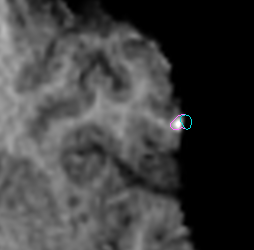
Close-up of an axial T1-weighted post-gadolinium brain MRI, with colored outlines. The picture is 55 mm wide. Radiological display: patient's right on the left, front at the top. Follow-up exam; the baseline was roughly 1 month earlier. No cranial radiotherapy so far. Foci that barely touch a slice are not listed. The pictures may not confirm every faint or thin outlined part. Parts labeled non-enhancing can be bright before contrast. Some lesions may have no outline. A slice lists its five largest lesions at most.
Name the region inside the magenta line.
A metastasis, 5 mm, lies at the surface of the left frontal lobe. It is ring-enhancing.
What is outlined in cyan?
The non-enhancing core, 3 mm.